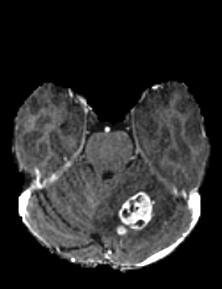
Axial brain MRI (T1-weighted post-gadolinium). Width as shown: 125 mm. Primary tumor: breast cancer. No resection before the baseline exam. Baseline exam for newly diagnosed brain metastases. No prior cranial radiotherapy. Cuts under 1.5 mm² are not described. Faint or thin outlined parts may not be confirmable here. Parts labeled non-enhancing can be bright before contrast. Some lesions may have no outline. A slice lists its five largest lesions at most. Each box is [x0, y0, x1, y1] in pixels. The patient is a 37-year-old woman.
In the left cerebellar hemisphere there is an enhancing metastasis, 29 × 20 mm. It is partly non-enhancing. Location in the picture: box [117, 191, 154, 236].